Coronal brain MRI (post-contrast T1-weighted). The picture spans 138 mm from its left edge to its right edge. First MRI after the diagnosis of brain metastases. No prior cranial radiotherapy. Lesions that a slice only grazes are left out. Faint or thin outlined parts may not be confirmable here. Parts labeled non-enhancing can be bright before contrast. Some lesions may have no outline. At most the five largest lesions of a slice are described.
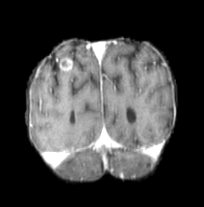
A ring-enhancing metastasis in the right parietal lobe measures 11 × 11 mm. A small part of it does not enhance.